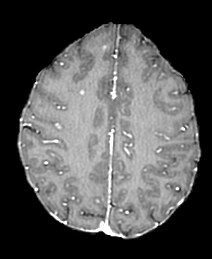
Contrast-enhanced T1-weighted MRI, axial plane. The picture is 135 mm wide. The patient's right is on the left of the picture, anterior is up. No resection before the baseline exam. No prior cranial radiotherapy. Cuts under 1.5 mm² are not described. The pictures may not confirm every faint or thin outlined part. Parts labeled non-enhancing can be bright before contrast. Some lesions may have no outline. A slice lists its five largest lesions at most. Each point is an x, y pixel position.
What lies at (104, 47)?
An enhancing lesion, 4 mm, lies in the right frontal lobe.
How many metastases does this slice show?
Two: 4 mm in the right frontal lobe and 4 mm in the right frontal lobe.